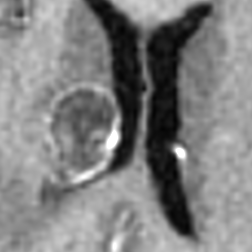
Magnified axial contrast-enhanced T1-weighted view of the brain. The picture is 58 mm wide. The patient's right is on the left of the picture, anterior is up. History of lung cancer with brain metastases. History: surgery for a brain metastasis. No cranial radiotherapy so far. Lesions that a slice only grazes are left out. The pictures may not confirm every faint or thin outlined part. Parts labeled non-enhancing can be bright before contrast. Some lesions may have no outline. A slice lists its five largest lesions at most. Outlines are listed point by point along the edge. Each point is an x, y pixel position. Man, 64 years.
Findings: A lesion in the right cerebral hemisphere measures 24 × 19 mm. It is ring-enhancing. In the picture: outline 89,81 112,92 122,141 106,170 71,183 54,169 43,118 62,91.
Impression: Lesion in the right cerebral hemisphere.